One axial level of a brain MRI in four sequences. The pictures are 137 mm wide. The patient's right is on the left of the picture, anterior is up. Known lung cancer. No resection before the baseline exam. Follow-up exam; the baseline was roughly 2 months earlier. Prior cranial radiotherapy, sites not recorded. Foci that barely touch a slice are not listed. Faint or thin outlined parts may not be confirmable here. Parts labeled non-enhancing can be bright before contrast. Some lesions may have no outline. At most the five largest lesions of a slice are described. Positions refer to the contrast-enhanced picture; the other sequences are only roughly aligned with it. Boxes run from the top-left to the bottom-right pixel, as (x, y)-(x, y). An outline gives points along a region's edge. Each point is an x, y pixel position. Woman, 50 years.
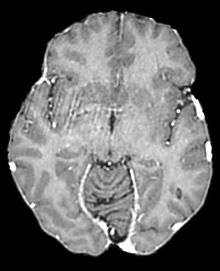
Post-contrast T1-weighted image.
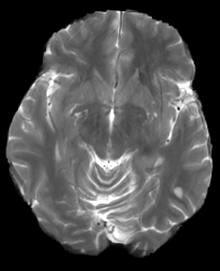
T2-weighted image.
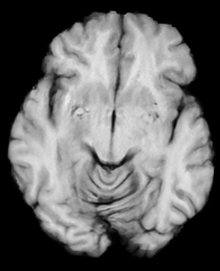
Pre-contrast T1-weighted image.
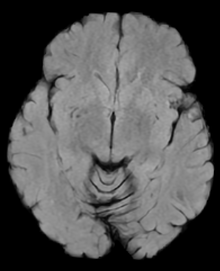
FLAIR image.
There is a surgical cavity in the left temporal lobe, 8 × 5 mm on this slice. Position: outline (177, 186) (183, 189) (181, 201) (174, 196). Enhancement along the surgical cavity, 5 × 2 mm in two parts, lies in the left temporal lobe. No surrounding edema is seen on this slice. Location in the picture: parts at box (174, 198)-(178, 202) and box (179, 201)-(181, 204). Enhancement along the surgical cavity in the left temporal lobe measures 9 × 3 mm in two parts. It barely stands out from the surrounding brain here. No surrounding edema is seen on this slice. Position: parts at box (177, 185)-(180, 188) and box (183, 192)-(185, 194).